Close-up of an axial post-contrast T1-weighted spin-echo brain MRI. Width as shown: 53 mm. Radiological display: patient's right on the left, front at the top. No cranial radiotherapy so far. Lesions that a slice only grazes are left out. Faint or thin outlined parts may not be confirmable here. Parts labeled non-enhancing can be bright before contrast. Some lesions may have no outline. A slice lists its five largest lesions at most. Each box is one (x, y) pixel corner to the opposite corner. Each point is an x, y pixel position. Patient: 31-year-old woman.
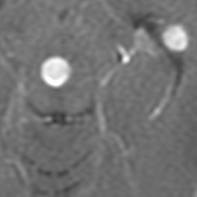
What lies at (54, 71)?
An enhancing metastasis in the brainstem measures 9 × 9 mm.
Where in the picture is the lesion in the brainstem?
Box (38, 54) to (70, 86).